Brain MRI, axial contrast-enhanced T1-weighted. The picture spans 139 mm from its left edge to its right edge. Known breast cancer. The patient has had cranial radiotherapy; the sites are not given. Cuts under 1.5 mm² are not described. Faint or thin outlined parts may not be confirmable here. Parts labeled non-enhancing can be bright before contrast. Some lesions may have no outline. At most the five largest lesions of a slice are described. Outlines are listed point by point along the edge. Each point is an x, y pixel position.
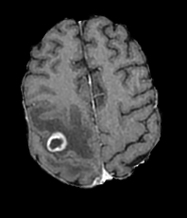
{"lesion 1": "enhancing lesion in the right frontoparietal region, 17 × 16 mm, rim-enhancing; outline (54, 131) (61, 131) (68, 143) (61, 152) (50, 152) (46, 148) (46, 141)"}